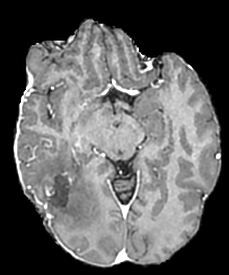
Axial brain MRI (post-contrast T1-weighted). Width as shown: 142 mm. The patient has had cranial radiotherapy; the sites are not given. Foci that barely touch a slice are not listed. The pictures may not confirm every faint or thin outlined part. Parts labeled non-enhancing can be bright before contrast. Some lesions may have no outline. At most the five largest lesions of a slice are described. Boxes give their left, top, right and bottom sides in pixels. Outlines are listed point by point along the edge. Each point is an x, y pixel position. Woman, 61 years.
Postoperative cavity in the right temporal lobe, 22 × 16 mm. Position: parts at outline (55, 172) (63, 173) (69, 184) (69, 201) (65, 206) (47, 203) (47, 180) and outline (50, 205) (54, 208) (57, 207) (58, 211) (54, 214) (49, 212) (47, 210) (47, 206). There is enhancing tissue at the cavity margin in the right temporal lobe, measuring 4 mm. Position: box left=62, top=172, right=68, bottom=175. Enhancement along the surgical cavity in the right cerebral hemisphere measures 5 × 3 mm. Location in the picture: outline (68, 177) (72, 178) (72, 185) (70, 185) (70, 182) (68, 180).